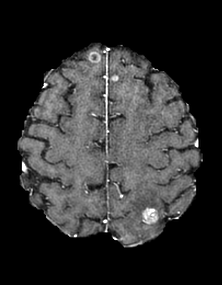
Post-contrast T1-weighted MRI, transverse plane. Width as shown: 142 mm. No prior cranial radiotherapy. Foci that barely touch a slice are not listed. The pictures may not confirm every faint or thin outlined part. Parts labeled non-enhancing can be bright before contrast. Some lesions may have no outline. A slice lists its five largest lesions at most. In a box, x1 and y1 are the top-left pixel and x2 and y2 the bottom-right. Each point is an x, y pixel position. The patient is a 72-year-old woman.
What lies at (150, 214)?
There is an enhancing metastasis in the left parietal lobe, measuring 13 × 12 mm.
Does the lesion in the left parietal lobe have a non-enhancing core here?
No non-enhancing core is outlined in it.